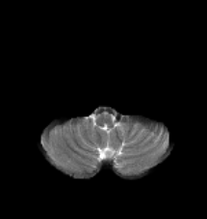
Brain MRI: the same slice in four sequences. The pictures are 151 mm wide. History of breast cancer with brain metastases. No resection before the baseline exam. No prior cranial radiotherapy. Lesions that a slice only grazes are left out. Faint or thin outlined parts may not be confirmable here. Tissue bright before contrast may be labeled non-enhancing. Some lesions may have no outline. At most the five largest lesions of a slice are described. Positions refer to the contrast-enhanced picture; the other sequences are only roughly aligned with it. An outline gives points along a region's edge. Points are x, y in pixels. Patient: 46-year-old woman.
T2-weighted image.
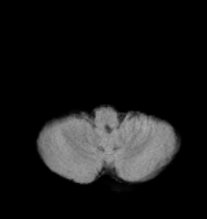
FLAIR image.
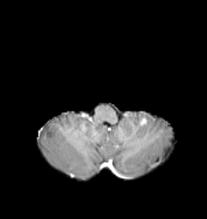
Contrast-enhanced T1-weighted image.
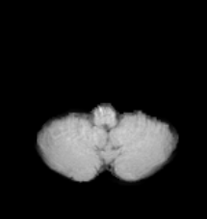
Pre-contrast T1-weighted image.
An enhancing nodule in the left cerebellar hemisphere measures 8 × 5 mm. No surrounding edema is seen on this slice. In the picture: outline 143,116 147,118 147,125 141,126 141,119.